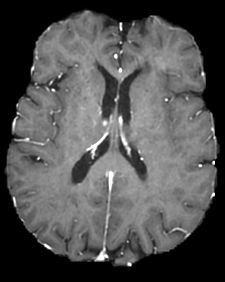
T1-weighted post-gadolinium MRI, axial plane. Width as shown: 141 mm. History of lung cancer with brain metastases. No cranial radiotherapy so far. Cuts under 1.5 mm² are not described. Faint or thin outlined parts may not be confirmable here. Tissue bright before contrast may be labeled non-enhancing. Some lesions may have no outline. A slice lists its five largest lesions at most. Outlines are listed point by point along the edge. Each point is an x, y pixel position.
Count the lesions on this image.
One: 5 × 5 mm near the midline.
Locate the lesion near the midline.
Outline 103,119 108,120 107,127 103,127 101,124.
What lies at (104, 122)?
Near the midline there is an enhancing lesion, 5 × 5 mm.